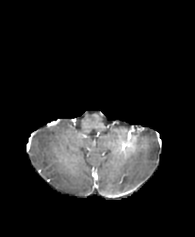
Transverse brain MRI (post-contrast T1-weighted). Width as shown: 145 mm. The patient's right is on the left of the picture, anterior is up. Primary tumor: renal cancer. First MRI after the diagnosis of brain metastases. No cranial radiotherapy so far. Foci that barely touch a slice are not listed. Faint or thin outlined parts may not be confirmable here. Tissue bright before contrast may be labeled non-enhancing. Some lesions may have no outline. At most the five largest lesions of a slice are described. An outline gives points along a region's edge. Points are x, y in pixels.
An enhancing metastasis in the left cerebellar hemisphere measures 11 × 7 mm. A non-enhancing core lies within it. Position: outline (132, 125) (141, 125) (143, 127) (144, 127) (144, 130) (142, 132) (140, 131) (139, 131) (136, 128) (135, 130) (135, 131) (134, 132) (131, 132) (130, 131) (130, 127).